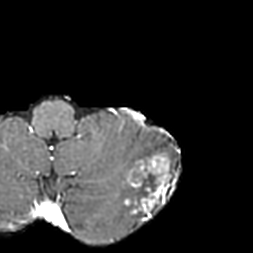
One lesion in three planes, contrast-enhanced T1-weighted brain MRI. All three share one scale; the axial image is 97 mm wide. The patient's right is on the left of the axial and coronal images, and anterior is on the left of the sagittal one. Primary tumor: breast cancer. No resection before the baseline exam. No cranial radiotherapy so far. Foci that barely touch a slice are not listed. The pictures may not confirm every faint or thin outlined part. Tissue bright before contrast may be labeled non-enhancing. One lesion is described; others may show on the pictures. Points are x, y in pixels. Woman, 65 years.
Axial: 27 × 17 mm, (151, 176).
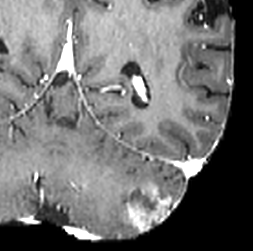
Coronal: 21 × 18 mm, (148, 208).
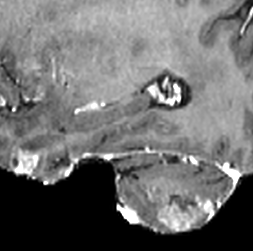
Sagittal: 28 × 19 mm, (178, 212).
Findings: The images show an enhancing metastasis in the left cerebellar hemisphere. Overall size: 27 × 17 mm axially, 20 mm craniocaudally; volume 3.5 mL. The non-enhancing core makes up 8% of its volume.